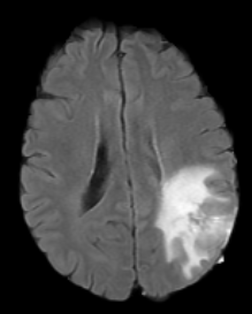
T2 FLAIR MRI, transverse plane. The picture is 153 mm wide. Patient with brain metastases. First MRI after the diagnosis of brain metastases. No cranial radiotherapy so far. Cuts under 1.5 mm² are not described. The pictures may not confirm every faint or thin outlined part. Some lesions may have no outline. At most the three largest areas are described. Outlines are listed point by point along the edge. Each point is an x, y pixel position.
Findings: Bright signal of 71 × 48 mm, edema or treatment change, lies around the site of surgery in the left parietal lobe. Extent of the bright signal: outline 194,165 211,165 219,170 219,176 207,182 221,188 221,193 230,198 223,208 234,215 234,225 226,244 219,246 218,253 187,279 177,261 170,264 166,261 163,235 154,223 163,178 183,166, except outline 192,210 208,210 212,212 215,217 215,222 212,223 214,229 203,230 196,223 188,221 184,215.